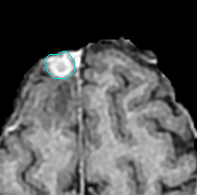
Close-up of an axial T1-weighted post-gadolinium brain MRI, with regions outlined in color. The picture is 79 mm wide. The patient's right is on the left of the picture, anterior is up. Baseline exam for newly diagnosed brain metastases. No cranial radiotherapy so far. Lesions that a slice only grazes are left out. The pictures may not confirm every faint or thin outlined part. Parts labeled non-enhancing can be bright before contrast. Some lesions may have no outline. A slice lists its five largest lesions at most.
Cyan: tumor.
In the right frontal lobe there is a metastatic lesion, 13 × 12 mm.